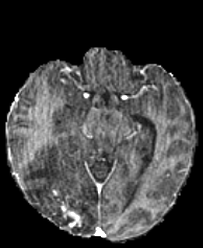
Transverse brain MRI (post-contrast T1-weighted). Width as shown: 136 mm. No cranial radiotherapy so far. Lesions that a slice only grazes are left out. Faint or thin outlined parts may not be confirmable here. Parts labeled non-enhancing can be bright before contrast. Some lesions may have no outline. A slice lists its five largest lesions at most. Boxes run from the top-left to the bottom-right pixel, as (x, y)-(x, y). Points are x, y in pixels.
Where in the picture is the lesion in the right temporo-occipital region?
Box (52, 189)-(57, 195).
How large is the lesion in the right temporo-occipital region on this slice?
About 5 mm.
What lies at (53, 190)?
Enhancement along the surgical cavity, 5 mm, lies in the right temporo-occipital region.